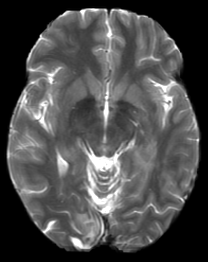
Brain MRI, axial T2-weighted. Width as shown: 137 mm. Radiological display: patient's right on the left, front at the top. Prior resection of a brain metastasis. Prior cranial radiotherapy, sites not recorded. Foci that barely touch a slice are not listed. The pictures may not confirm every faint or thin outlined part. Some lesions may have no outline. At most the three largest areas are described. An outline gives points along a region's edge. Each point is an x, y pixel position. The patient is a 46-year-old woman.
Findings: Bright signal of 24 × 20 mm borders the surgical cavity in the paramedian parieto-occipital region. Extent of the bright signal: outline 89,210 94,211 101,226 96,233 94,243 85,241 79,235 72,234 72,214 85,213.
Impression: Perilesional edema or treatment change.